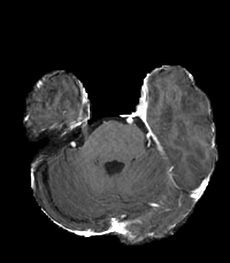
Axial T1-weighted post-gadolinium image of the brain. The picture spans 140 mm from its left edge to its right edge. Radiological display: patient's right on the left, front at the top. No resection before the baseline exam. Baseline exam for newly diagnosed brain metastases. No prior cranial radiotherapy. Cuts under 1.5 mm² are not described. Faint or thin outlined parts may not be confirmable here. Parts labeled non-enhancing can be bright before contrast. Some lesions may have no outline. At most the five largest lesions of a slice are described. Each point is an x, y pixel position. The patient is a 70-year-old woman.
Over the left frontotemporal region there is a thin, surface-based enhancing metastasis, 27 mm long and up to 6 mm thick. Location in the picture: (141, 111).